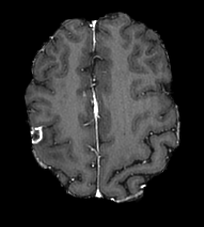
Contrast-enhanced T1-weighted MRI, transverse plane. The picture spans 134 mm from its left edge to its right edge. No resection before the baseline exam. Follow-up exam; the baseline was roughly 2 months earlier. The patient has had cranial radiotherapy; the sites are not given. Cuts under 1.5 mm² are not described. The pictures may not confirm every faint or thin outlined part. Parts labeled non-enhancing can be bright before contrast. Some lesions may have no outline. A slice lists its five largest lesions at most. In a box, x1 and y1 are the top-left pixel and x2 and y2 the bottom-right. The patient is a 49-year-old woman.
{"lesions on this slice": 2, "lesion 1": "enhancing metastasis in the right frontal lobe, 12 × 10 mm, rim-enhancing; box x1=31 y1=127 x2=43 y2=144", "lesion 2": "lesion in the right frontal lobe, 4 mm, faint; box x1=82 y1=91 x2=87 y2=97"}